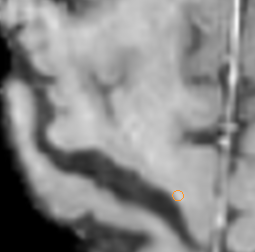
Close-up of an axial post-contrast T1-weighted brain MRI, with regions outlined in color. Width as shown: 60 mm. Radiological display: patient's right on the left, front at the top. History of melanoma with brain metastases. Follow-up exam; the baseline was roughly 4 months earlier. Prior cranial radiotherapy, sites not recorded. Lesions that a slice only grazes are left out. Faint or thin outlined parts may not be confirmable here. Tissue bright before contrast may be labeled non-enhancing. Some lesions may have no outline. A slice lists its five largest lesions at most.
Orange: tumor.
{"lesion 1": "lesion in the right frontoparietal region, 2 mm, faint"}